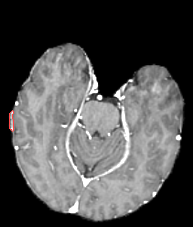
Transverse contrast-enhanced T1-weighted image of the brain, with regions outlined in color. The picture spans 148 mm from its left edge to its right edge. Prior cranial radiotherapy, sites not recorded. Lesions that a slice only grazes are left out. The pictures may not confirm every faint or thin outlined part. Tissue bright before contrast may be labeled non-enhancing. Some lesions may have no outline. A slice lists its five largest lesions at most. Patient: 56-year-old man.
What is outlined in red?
Over the right temporal region there is a plaque-like enhancing deposit, 15 mm long and up to 3 mm thick.